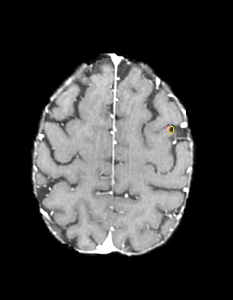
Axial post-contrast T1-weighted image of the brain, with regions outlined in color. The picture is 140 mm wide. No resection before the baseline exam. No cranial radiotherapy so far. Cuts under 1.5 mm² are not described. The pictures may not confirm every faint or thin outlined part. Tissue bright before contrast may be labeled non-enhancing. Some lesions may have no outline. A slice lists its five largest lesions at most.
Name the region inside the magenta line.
In the left frontal lobe there is a largely non-enhancing lesion, 4 mm.
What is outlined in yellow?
The non-enhancing core, 4 mm.